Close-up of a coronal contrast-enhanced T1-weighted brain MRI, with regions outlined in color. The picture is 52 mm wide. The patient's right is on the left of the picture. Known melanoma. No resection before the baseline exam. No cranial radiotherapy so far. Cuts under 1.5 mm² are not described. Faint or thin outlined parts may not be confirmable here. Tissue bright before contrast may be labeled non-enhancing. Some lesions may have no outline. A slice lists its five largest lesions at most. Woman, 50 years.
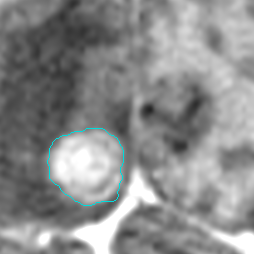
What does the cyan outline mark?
Near the tentorium on the right there is a metastasis, 17 × 16 mm.